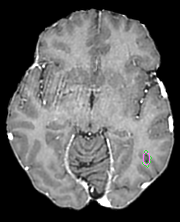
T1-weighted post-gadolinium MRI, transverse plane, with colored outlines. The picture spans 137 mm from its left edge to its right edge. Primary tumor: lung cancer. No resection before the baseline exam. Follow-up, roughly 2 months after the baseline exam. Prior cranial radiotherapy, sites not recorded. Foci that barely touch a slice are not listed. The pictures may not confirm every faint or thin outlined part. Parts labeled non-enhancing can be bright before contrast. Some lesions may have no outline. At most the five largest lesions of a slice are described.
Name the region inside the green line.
In the left temporal lobe there is enhancement along the surgical cavity, 5 × 2 mm. Enhancement along the surgical cavity in the left temporal lobe measures 2 mm. It barely stands out from the surrounding brain here.
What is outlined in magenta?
A resection cavity of 8 × 5 mm lies in the left temporal lobe.